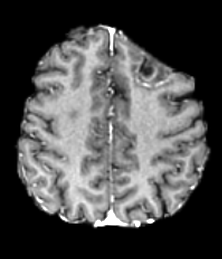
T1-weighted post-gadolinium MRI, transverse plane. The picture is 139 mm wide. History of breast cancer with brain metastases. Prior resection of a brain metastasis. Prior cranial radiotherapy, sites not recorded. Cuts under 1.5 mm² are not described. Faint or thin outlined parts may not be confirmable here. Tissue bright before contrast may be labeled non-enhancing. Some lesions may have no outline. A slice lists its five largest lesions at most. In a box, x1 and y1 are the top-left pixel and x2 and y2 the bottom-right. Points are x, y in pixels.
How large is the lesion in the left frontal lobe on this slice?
About 5 mm.
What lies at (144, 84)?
There is enhancing tissue at the cavity margin in the left frontal lobe, measuring 5 mm.
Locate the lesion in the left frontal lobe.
Box x1=143 y1=83 x2=150 y2=87.